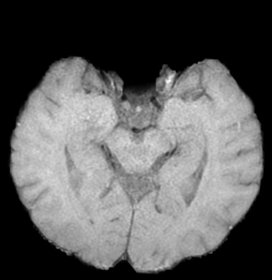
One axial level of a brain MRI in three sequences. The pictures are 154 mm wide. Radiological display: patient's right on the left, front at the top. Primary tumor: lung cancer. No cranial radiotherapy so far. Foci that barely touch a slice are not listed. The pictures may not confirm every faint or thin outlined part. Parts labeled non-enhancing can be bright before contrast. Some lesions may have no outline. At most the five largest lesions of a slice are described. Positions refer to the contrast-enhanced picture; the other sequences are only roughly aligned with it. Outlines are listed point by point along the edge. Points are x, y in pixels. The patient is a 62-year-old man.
Unenhanced T1-weighted image.
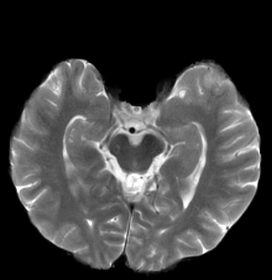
T2-weighted image.
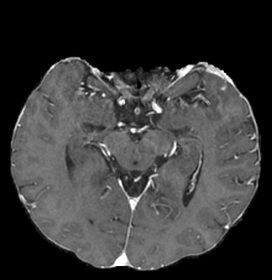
T1-weighted post-gadolinium image.
Findings: A plaque-like enhancing deposit, 26 mm long and up to 4 mm thick, lies over the left temporal region. Bright T2/FLAIR signal (edema) of 12 × 9 mm is outlined beside it. In the picture: outline 202,62 208,62 209,64 212,64 217,68 223,70 227,75 233,80 234,84 239,89 239,91 235,90 230,83 225,79 222,79 219,76 213,74 207,70 204,67.
Impression: Thin, surface-based enhancing metastasis over the left temporal region.